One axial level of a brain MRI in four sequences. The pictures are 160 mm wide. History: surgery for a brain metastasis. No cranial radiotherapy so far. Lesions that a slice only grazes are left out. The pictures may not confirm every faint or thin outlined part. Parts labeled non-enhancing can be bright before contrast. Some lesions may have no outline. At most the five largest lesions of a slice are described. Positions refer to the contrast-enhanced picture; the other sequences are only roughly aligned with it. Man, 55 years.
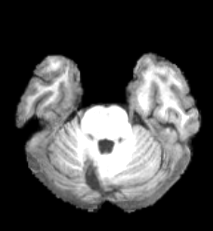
Pre-contrast T1-weighted image.
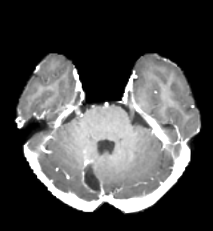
Post-contrast T1-weighted image.
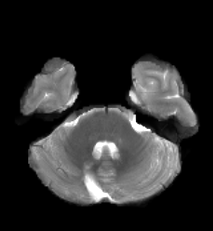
T2-weighted image.
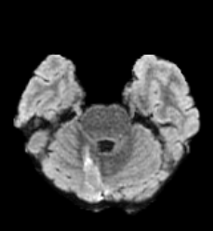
T2 FLAIR image.
Findings: A resection cavity of 39 × 15 mm lies in the right cerebellar hemisphere. T2/FLAIR-bright signal of 12 × 6 mm, edema or treatment change, borders it. There is an enhancing lesion on the right, measuring 6 × 5 mm. No surrounding edema is seen on this slice.
Impression: Enhancing nodule on the right.